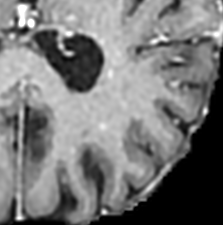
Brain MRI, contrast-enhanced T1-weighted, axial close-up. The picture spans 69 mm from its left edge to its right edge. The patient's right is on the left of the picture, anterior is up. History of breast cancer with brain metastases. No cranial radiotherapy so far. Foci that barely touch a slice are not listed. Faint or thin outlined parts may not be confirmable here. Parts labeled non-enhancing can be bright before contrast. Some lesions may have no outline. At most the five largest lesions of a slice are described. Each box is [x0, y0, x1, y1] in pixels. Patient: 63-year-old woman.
- A poorly enhancing lesion, 3 mm, lies in the left parietal lobe. In the picture: box [99, 122, 108, 131].
- A plaque-like enhancing deposit, 5 mm in the part shown, lies over the left temporal region. In the picture: box [214, 24, 222, 38].